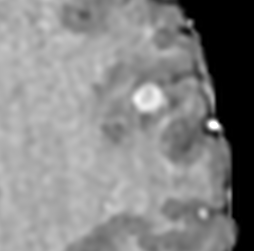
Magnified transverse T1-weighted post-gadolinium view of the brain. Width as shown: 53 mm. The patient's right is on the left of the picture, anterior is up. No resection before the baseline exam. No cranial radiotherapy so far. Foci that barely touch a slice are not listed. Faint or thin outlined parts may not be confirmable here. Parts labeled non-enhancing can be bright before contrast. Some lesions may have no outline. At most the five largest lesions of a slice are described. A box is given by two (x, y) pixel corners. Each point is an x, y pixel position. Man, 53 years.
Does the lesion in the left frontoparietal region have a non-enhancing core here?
No non-enhancing core is outlined in it.
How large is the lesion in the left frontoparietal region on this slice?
About 8 × 7 mm.
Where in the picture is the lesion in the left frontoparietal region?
Box (130, 80)-(168, 114).